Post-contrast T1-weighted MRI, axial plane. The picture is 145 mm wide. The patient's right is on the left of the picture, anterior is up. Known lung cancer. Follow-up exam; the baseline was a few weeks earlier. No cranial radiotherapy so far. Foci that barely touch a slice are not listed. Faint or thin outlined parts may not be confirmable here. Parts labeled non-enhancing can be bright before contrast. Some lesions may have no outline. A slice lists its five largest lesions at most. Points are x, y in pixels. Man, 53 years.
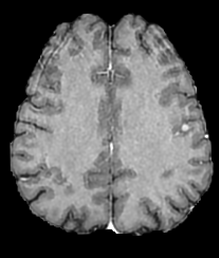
A poorly enhancing lesion in the left frontoparietal region measures 4 mm. Location in the picture: (177, 133). There is an enhancing nodule in the left frontoparietal region, measuring 6 × 5 mm. In the picture: (185, 127).